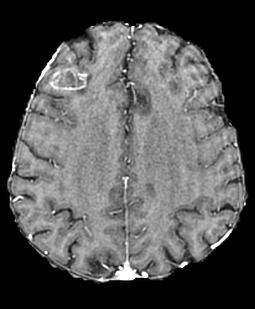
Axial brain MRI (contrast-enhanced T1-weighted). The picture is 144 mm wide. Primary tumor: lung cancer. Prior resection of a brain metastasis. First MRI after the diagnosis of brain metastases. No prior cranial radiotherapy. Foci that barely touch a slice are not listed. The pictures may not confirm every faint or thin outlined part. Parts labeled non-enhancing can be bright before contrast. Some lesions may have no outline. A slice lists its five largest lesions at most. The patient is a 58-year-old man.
- There is a surgical cavity in the right frontal lobe, 14 × 9 mm on this slice.
- Enhancement along the surgical cavity, 22 mm long and up to 5 mm thick, lies in the right frontal lobe.